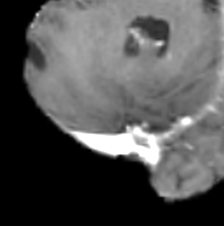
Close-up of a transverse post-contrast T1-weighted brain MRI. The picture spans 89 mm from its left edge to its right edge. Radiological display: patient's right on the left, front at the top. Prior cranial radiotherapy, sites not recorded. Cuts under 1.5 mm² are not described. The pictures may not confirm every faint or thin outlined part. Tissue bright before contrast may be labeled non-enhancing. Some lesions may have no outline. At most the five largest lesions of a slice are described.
Postoperative cavity in the right cerebellar hemisphere, 16 × 7 mm.